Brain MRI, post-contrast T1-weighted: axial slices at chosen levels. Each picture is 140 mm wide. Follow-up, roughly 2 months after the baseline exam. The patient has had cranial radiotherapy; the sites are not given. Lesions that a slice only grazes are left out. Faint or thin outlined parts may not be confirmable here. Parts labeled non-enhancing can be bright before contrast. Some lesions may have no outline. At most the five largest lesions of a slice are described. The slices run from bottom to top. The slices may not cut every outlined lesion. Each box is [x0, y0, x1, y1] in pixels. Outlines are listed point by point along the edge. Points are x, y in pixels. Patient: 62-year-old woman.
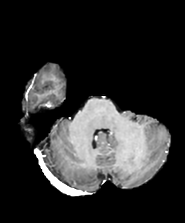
Slice 1: No metastasis recorded here.
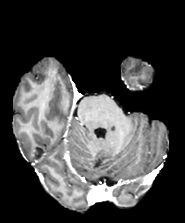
Slice 2: Enhancement along the surgical cavity in the right temporal lobe, 11 × 5 mm, (36, 161); surgical cavity in the right temporal lobe, 11 × 7 mm; outline 37,147 42,148 44,153 42,157 36,161 35,155 39,153 35,148.
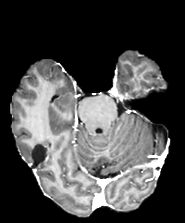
Slice 3: Enhancement along the surgical cavity in the right temporal lobe, 4 mm, box [34, 168, 37, 172]; enhancing tissue at the cavity margin in the right temporal lobe, 7 × 3 mm, outline 49,154 49,163 43,162; surgical cavity in the right temporal lobe, 20 × 14 mm; outline 37,144 42,144 47,148 48,151 46,153 48,155 43,163 44,168 41,168 41,165 40,164 36,169 31,169 30,168 34,162 31,153 34,146.
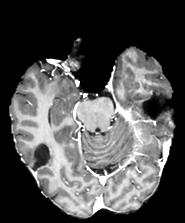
Slice 4: Enhancement along the surgical cavity in the right temporal lobe, 6 × 2 mm, (38, 168); surgical cavity in the right temporal lobe, 24 × 14 mm; outline 41,143 48,147 51,159 48,162 48,164 39,168 34,173 32,169 34,163 37,161 37,160 34,158 34,152 37,149 37,146.
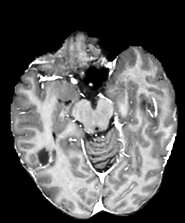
Slice 5: Enhancement along the surgical cavity in the right temporal lobe, 19 × 5 mm in two parts, parts at (33, 169) and outline 50,157 53,157 53,161 49,166 46,168 40,168 37,171 35,170 39,164 42,164 43,166 44,166 48,162 48,160; surgical cavity in the right temporal lobe, 14 × 10 mm; outline 43,148 46,148 46,150 51,154 51,157 48,161 48,164 45,166 42,166 39,162 38,157 39,150 41,150.
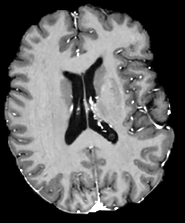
Slice 6: No metastasis is outlined at this level.
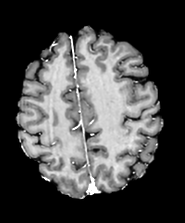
Slice 7: No lesion marked on this slice.
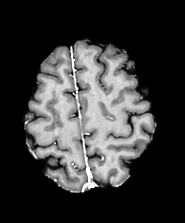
Slice 8: Metastatic lesion in the left parietal lobe, 6 × 3 mm, outline 112,176 114,176 114,179 112,183 110,183 110,178.
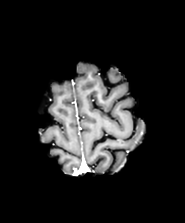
Slice 9: Lesion in the left frontoparietal region, 6 × 3 mm, outline 117,139 121,139 124,142 122,142 119,143 119,142.
Findings: The exam shows two outlined metastases, 0.07 mL in all. The largest by volume, 6 × 3 mm, is in the left frontoparietal region. Surgical cavity in the right temporal lobe, 23 × 14 mm, with 0.27 mL of enhancing tissue at its margin.
Impression: Multiple brain metastases.